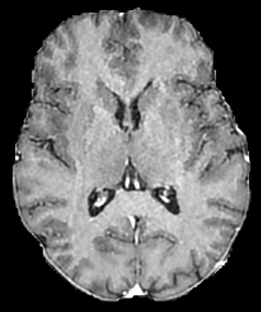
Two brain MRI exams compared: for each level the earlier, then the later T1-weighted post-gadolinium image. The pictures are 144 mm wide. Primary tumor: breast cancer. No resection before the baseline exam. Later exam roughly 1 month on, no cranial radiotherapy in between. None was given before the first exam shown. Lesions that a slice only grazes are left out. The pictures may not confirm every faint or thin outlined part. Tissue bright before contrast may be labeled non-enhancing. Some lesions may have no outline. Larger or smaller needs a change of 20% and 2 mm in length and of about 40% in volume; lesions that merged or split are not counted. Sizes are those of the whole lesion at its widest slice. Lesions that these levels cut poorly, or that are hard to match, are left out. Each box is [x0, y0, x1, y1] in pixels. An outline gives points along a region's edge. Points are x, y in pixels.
Level 1, earlier: lesion over the right cerebral hemisphere, 100 mm, largest parts at outline 13,174 16,174 15,178 15,191 14,186 12,183 12,176 and outline 16,193 20,195 20,202 18,203 18,205 15,202 and outline 43,249 48,252 48,254 53,262 62,271 65,272 72,278 72,280 74,282 78,282 81,285 83,285 95,295 99,295 101,297 107,297 108,301 95,298 91,295 88,295 85,292 81,291 80,289 76,288 47,261 43,255; lesion at the surface of the left temporal lobe, 2 mm, faint, box [247, 187, 249, 190].
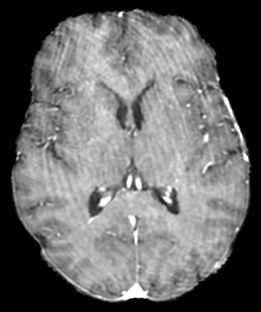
Level 1, later: the lesion over the right cerebral hemisphere has a volume of 2.1 mL, previously 5.7 mL, parts at outline 42,248 46,251 47,254 54,261 55,265 60,269 62,272 69,278 72,279 75,282 77,282 78,284 83,288 85,288 89,291 89,294 85,291 81,291 61,276 61,275 54,267 55,267 48,263 45,257 42,254 and outline 93,295 100,295 109,299 110,299 113,297 117,297 118,301 103,300 102,299 95,298 and (24, 223); the lesion at the surface of the left temporal lobe has no outline now; it measured 2 mm.
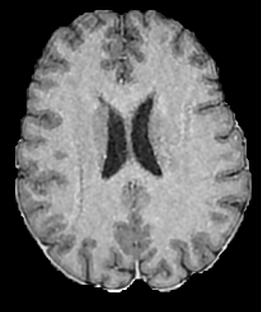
Level 2, earlier: lesion over the right cerebral hemisphere, 100 mm, largest parts at outline 17,179 18,180 18,199 15,195 15,180 and (44, 248) and outline 108,288 116,288 117,289 122,289 118,290 116,292 111,293 107,291; lesion over the left cerebral hemisphere, 85 mm, largest parts at outline 184,280 187,280 187,282 184,282 177,289 170,291 159,291 158,289 163,287 172,287 177,283 180,283 and outline 218,256 219,259 214,265 207,271 204,271 and outline 242,215 244,215 244,219 240,222 240,225 238,227 238,230 235,233 234,237 231,240 227,248 219,255 221,251 221,248 225,245 232,229 240,220.
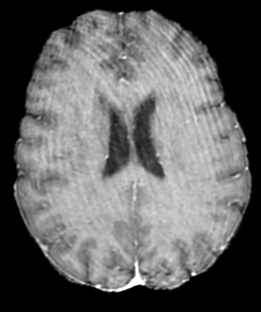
Level 2, later: the lesion over the right cerebral hemisphere has a volume of 2.1 mL, previously 5.7 mL, largest parts at outline 23,219 26,221 26,223 23,221 and outline 37,239 39,240 39,243 45,248 46,252 50,259 46,257 39,245 36,242 and outline 65,272 71,274 76,278 78,278 81,281 83,281 84,284 81,284 78,282 76,282 72,279 69,278 65,275; the lesion over the left cerebral hemisphere has a volume of 0.39 mL, previously 2.8 mL, parts at (202, 270) and (211, 261) and outline 180,282 182,282 181,285 178,286 173,289 172,287 173,287 175,285 178,285.
Findings: Among the lesions described: one no longer outlined.